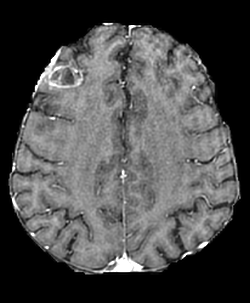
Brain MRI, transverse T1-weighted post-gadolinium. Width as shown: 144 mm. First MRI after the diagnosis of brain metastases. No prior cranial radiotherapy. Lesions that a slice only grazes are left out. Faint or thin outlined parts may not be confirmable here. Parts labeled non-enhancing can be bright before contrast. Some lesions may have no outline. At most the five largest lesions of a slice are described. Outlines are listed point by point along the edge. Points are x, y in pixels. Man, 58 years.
There is a surgical cavity in the right frontal lobe, 14 × 10 mm on this slice. Position: outline 68,68 72,71 75,77 75,83 73,85 62,85 61,80 60,78 58,81 52,80 52,75 54,72. There is enhancing tissue at the cavity margin in the right frontal lobe, measuring 22 mm long and up to 6 mm thick. Location in the picture: outline 61,63 83,70 84,80 80,86 75,89 55,89 47,83 47,72, except outline 68,68 71,70 75,78 75,82 72,85 62,85 60,78 59,78 58,81 52,79 54,72 59,72 62,69.